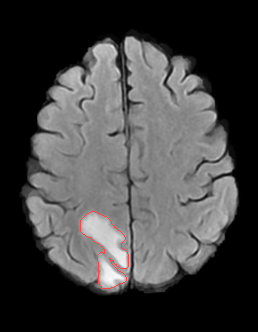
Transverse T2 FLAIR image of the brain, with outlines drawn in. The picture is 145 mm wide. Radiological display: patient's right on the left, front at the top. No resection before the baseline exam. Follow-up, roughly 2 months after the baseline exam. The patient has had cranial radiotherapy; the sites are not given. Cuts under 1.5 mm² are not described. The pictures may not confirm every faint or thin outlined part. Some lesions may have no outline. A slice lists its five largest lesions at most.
Red: FLAIR-bright signal (edema or treatment change).